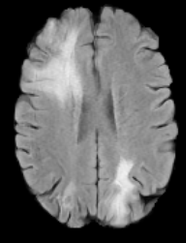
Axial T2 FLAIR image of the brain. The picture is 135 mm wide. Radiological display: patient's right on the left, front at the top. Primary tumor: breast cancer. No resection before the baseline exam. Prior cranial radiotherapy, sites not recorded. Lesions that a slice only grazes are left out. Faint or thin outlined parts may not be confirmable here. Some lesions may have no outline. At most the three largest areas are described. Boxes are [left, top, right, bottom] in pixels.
- A lesion of 15 × 12 mm in the right frontal lobe has surrounding bright signal, in keeping with edema, over 58 × 40 mm. Extent of the bright signal: box [32, 26, 83, 106].
- Edema of 49 × 22 mm is seen at this level, with no outlined lesion in it. Extent of the bright signal: box [104, 158, 136, 226].
- Bright signal of 11 × 8 mm, edema or treatment change, borders a 12 × 10 mm lesion in the right parieto-occipital region. Extent of the bright signal: box [63, 182, 76, 195].